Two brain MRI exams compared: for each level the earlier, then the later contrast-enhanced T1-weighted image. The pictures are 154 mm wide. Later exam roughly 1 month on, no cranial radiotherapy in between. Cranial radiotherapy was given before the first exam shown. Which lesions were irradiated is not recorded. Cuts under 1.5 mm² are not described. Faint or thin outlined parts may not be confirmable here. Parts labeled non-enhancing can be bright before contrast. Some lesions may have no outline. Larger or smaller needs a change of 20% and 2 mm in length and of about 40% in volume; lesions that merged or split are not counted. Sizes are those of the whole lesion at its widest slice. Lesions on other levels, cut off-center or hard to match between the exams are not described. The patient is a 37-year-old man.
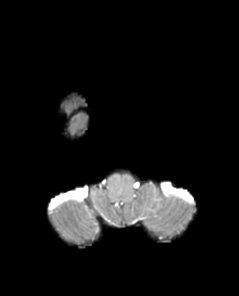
Level 1, earlier: lesion in the right cerebellar hemisphere, 9 mm, faint.
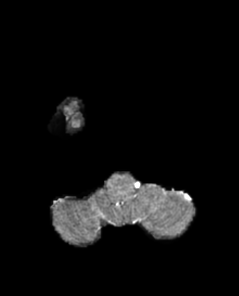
Level 1, later: the lesion in the right cerebellar hemisphere is no longer outlined (previously 9 mm).
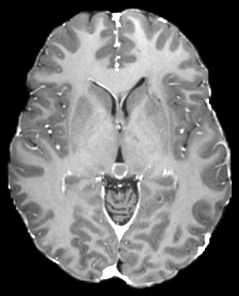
Level 2, earlier: lesion near the midline, 14 mm.
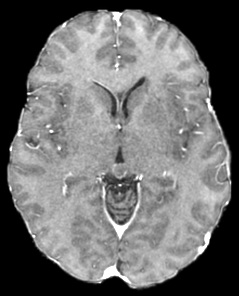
Level 2, later: the lesion near the midline has shrunk from 14 to 6 mm.
- Among the lesions described: one smaller and one no longer outlined.